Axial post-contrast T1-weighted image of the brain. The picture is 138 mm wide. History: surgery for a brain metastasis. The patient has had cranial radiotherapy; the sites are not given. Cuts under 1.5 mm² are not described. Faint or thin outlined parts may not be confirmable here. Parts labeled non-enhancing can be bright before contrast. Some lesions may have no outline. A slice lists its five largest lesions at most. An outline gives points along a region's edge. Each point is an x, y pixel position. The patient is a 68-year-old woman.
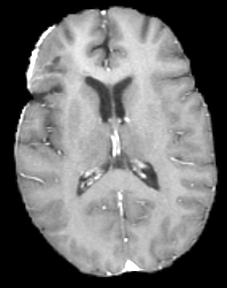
- A resection cavity of 18 × 12 mm lies in the right frontal lobe. Position: outline 54,53 61,54 61,73 39,74 45,65 45,62.
- In the right frontal lobe there is enhancing tissue at the cavity margin, 16 mm long and up to 4 mm thick. It barely stands out from the surrounding brain here. Location in the picture: outline 42,66 44,66 43,68 43,70 42,70 40,73 41,74 42,73 55,73 56,74 61,75 46,75 45,77 41,79 36,79 34,75 37,72 37,70 38,69 40,69.